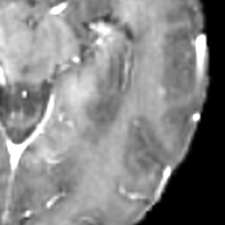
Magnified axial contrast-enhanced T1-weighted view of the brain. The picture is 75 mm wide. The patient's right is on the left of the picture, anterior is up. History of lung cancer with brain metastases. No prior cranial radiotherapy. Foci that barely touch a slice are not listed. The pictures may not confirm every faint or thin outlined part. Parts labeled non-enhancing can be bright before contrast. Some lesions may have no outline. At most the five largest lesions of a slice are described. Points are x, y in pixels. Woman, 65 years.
In the left temporal lobe there is a lesion, 4 mm. Its enhancement is faint at this level. In the picture: (162, 92).